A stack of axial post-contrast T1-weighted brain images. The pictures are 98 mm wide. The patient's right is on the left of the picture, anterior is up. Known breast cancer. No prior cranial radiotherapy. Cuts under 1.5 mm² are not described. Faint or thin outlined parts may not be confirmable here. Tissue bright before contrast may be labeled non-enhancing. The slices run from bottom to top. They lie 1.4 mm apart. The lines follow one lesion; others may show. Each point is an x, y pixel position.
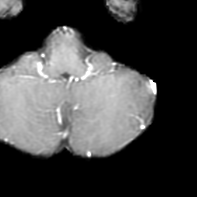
Slice 1: the lesion has no outline here.
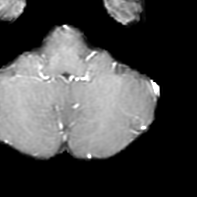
Slice 2: 4 mm, faint, (136, 117).
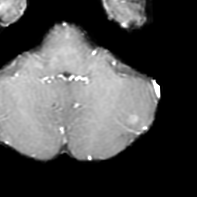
Slice 3: 6 × 5 mm, faint, (133, 119).
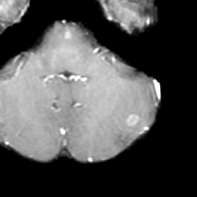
Slice 4: 8 × 6 mm, faint, (131, 120).
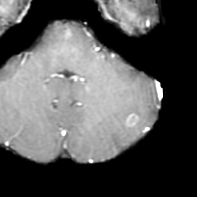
Slice 5: 9 × 7 mm, faint, (131, 121).
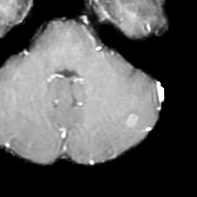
Slice 6: 8 × 7 mm, faint, (132, 120).
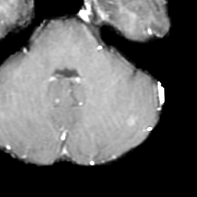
Slice 7: 6 × 5 mm, faint, (131, 120).
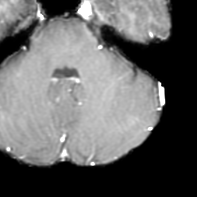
Slice 8: 2 mm, faint, (133, 122).
The images show an enhancing nodule in the left cerebellar hemisphere. Overall size: 9 × 7 mm axially, 9 mm craniocaudally; volume 0.23 mL.